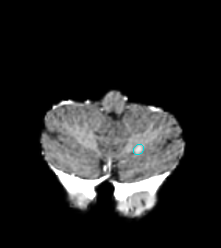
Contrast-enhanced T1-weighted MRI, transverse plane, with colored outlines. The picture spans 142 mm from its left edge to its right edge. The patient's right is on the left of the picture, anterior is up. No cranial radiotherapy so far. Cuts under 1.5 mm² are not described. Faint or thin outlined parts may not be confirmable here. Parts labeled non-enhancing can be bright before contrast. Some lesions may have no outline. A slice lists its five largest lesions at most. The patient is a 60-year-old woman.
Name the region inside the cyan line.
An enhancing metastasis, 7 × 6 mm, lies in the left cerebellar hemisphere.